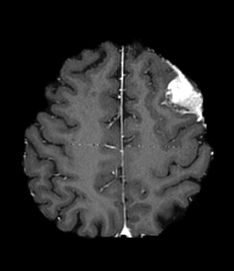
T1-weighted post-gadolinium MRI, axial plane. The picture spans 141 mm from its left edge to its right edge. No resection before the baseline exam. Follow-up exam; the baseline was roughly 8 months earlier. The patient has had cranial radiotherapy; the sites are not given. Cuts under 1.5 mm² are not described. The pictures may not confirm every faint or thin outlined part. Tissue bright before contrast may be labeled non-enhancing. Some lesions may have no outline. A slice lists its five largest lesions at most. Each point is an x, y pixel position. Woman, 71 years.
- In the left frontal lobe there is an enhancing mass, 42 × 24 mm. It is partly non-enhancing. Position: (180, 95).